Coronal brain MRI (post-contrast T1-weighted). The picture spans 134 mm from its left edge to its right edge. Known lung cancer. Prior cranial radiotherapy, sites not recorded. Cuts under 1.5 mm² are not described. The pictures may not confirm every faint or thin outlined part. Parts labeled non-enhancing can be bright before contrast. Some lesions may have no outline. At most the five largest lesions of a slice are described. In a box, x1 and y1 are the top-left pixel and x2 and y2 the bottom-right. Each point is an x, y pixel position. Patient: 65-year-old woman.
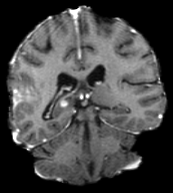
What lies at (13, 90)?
There is enhancement along the surgical cavity in the right temporoparietal region, measuring 5 × 2 mm.
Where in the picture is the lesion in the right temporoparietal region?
Box x1=12 y1=90 x2=19 y2=92.
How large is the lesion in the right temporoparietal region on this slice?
About 5 × 2 mm.